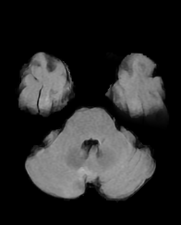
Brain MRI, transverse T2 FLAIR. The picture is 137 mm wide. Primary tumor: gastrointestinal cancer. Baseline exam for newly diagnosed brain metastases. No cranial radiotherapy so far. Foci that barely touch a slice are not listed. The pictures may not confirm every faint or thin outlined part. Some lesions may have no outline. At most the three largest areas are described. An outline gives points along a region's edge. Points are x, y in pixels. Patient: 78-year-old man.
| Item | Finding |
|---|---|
| Edema 1 | 26 × 14 mm in the right cerebellar hemisphere; outline (82, 167) (87, 167) (92, 175) (89, 176) (86, 173) (83, 180) (78, 180) (74, 183) (73, 189) (76, 191) (82, 190) (82, 193) (78, 196) (68, 196) (65, 193) (66, 184) (71, 178) (71, 175) |